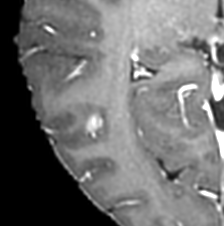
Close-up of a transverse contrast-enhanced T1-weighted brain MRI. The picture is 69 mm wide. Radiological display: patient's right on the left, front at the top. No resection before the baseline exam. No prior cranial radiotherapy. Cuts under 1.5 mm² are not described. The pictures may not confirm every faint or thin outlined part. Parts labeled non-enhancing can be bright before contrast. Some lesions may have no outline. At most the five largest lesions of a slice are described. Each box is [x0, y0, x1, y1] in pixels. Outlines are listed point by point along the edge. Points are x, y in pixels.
- In the right temporo-occipital region there is a metastasis, 7 × 4 mm. Location in the picture: outline 91,113 97,114 97,129 87,133 86,118.
- In the brainstem there is an enhancing metastasis, 3 mm. Location in the picture: box [207, 36, 215, 43].